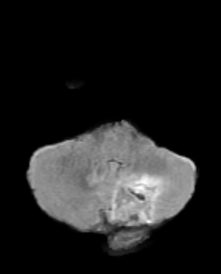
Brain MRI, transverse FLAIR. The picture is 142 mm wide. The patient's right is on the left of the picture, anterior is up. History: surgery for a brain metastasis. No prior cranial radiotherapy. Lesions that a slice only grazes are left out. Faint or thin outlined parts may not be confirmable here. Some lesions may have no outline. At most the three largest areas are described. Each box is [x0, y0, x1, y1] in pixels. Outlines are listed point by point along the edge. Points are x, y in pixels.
Findings: Bright signal of 27 × 15 mm borders the surgical cavity in the left cerebellar hemisphere. Extent of the bright signal: box [124, 175, 165, 197]. A further patch of bright signal, 18 × 12 mm, borders the same cavity. Extent of the bright signal: outline 157,198 156,204 154,206 154,223 145,223 143,222 140,218 140,209 144,207 145,208 145,214 149,218 151,216 151,207 150,204. An area of bright signal 6 × 4 mm across, edema or treatment change, touches no outlined lesion on this slice. Extent of the bright signal: box [112, 189, 118, 198].
Impression: Perilesional edema or treatment change.